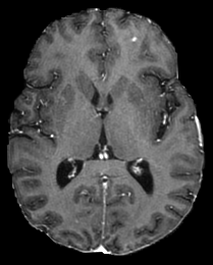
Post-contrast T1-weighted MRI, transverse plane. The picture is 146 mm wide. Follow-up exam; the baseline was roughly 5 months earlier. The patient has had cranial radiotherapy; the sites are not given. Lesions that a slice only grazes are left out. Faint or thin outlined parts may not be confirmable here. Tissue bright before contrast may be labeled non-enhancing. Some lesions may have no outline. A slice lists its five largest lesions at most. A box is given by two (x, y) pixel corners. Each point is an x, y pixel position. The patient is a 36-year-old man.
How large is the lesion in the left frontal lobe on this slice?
About 5 × 4 mm.
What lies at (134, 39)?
There is an enhancing nodule in the left frontal lobe, measuring 5 × 4 mm.
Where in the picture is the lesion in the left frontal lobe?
Box (131, 37)-(138, 42).